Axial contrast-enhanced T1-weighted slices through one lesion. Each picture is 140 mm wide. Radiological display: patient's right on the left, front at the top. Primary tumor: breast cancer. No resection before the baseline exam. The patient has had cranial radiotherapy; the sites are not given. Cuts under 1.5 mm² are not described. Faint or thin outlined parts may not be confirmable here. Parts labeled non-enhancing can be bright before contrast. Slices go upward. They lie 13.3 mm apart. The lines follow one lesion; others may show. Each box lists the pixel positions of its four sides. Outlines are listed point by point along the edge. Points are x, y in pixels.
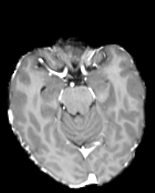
Slice 1: the lesion has no outline here.
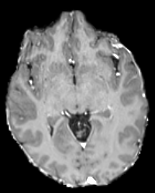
Slice 2: 41 mm long and up to 4 mm thick, outline (119, 42) (124, 46) (126, 46) (126, 47) (128, 49) (129, 49) (129, 50) (131, 52) (132, 52) (132, 55) (134, 57) (135, 61) (137, 63) (137, 65) (140, 69) (140, 71) (142, 72) (143, 81) (139, 79) (139, 75) (134, 65) (134, 62) (132, 61) (132, 59) (129, 56) (129, 54) (125, 49) (123, 48) (119, 48) (118, 46).
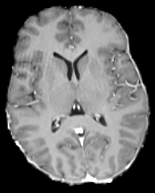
Slice 3: 136 mm from end to end in two parts, parts at (139, 147) and outline (121, 28) (126, 31) (127, 35) (129, 36) (129, 51) (132, 54) (132, 58) (135, 61) (137, 68) (140, 73) (140, 76) (142, 77) (143, 84) (145, 85) (147, 94) (143, 92) (142, 86) (140, 85) (140, 81) (137, 78) (137, 74) (135, 69) (132, 66) (132, 63) (127, 56) (127, 40) (124, 34) (120, 31).
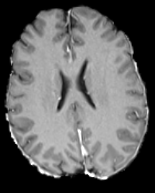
Slice 4: 130 mm from end to end in two parts, faint, parts at (133, 61) and outline (125, 35) (129, 37) (129, 40) (132, 42) (132, 48) (134, 50) (134, 54) (132, 54) (132, 51) (130, 50) (129, 42).
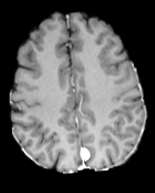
Slice 5: 100 mm from end to end in four parts, largest parts at outline (143, 105) (145, 105) (147, 111) (147, 119) (145, 124) (145, 128) (143, 129) (142, 137) (140, 138) (140, 141) (137, 145) (135, 152) (127, 159) (126, 162) (118, 166) (110, 168) (109, 170) (100, 170) (117, 163) (119, 160) (121, 160) (132, 149) (135, 142) (138, 140) (140, 131) (142, 130) (143, 121) (145, 120) (145, 119) (143, 118) (142, 115) and box left=132, top=64, right=134, bottom=67 and outline (134, 68) (136, 69) (137, 74) (138, 75) (138, 79) (139, 80) (139, 83) (140, 84) (140, 86) (141, 87) (142, 87) (142, 90) (143, 91) (143, 96) (140, 96) (140, 94) (138, 91) (138, 86) (137, 85) (137, 82) (134, 77) (134, 73) (135, 72) (135, 70).
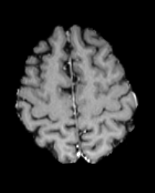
Slice 6: 14 mm long and up to 5 mm thick, box left=132, top=92, right=138, bottom=107.
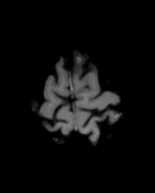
Slice 7: the lesion has no outline here.
Findings: There is a thin, surface-based enhancing metastasis over the left cerebral hemisphere. It extends over 136 mm in the axial plane and 66 mm in height; volume 12 mL.